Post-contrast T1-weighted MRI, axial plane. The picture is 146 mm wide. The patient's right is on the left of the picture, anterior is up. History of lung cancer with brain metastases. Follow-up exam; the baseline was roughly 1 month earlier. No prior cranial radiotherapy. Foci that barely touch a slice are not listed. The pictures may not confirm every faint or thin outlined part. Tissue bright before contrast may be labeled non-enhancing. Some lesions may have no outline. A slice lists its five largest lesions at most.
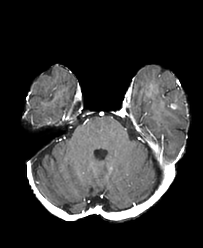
In the left temporal lobe there is an enhancing lesion, 6 × 5 mm.